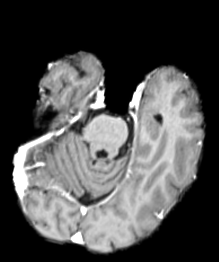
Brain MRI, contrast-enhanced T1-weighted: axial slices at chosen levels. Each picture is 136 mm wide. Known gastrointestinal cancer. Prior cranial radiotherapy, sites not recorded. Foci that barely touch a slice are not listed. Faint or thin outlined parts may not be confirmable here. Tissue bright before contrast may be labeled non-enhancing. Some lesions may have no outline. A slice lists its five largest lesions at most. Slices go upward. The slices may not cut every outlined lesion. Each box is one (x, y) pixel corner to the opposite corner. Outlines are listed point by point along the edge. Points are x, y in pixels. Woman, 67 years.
Slice 1: No lesion marked on this slice.
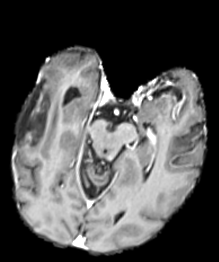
Slice 2: Enhancing tissue at the cavity margin in the right temporal lobe, 12 mm long and up to 2 mm thick; surgical cavity in the right temporal lobe, 34 × 12 mm.
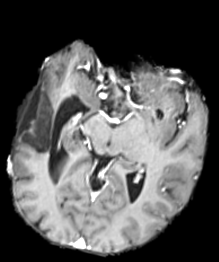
Slice 3: Surgical cavity in the right temporal lobe, 39 × 19 mm.
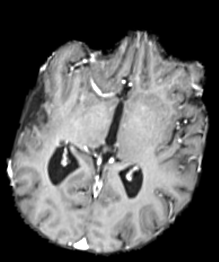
Slice 4: Surgical cavity in the right temporal lobe, 13 × 9 mm.
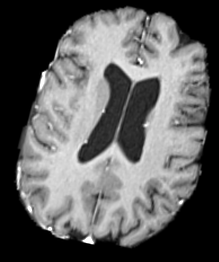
Slice 5: No lesion marked on this slice.
Surgical cavity in the right temporal lobe, 39 × 19 mm, with 0.18 mL of enhancing tissue at its margin.